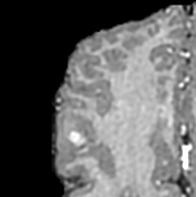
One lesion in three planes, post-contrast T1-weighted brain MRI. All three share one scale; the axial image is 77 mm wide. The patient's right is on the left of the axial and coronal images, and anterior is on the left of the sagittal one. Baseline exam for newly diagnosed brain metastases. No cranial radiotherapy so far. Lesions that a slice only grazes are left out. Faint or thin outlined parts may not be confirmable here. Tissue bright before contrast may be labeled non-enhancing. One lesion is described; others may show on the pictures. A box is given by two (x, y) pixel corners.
Axial: 8 × 7 mm, box (67, 130)-(87, 147).
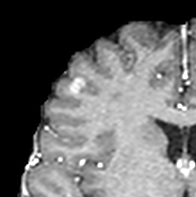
Coronal: 8 × 7 mm, box (68, 76)-(87, 95).
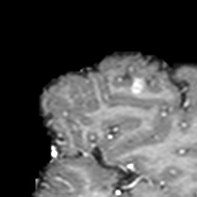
Sagittal: 8 × 7 mm, box (130, 76)-(147, 95).
- There is an enhancing nodule in the right frontal lobe.
- Overall size: 8 × 7 mm axially, 7 mm craniocaudally; volume 0.16 mL.